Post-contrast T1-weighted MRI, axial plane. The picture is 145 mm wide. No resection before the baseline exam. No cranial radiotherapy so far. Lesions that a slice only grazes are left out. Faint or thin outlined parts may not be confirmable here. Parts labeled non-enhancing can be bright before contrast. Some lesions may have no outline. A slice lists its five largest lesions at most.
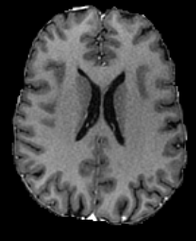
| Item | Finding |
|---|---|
| Lesion 1 | enhancing lesion in the left parieto-occipital region, 5 × 5 mm |